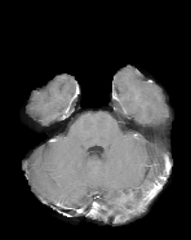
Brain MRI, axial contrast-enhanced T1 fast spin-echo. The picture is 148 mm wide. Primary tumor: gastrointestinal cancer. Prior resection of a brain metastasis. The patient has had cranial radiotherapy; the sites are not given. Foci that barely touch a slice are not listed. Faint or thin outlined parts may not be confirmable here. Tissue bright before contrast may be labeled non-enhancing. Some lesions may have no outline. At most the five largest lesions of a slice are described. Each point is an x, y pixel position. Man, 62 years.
Postoperative cavity near the tentorium on the left, 29 × 14 mm. Position: (117, 211).